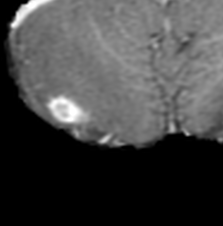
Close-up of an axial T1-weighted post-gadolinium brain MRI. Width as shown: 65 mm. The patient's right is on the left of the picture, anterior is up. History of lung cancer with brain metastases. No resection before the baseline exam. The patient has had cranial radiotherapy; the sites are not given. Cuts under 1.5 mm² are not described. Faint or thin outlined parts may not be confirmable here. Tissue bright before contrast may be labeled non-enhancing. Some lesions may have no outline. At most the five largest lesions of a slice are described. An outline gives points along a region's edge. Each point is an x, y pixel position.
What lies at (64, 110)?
An enhancing metastasis in the right cerebellar hemisphere measures 14 × 8 mm.
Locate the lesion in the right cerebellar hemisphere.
Outline 58,95 77,100 90,114 90,121 80,124 54,121 47,111 47,101.
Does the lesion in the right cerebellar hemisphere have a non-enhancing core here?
No non-enhancing core is outlined in it.